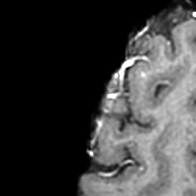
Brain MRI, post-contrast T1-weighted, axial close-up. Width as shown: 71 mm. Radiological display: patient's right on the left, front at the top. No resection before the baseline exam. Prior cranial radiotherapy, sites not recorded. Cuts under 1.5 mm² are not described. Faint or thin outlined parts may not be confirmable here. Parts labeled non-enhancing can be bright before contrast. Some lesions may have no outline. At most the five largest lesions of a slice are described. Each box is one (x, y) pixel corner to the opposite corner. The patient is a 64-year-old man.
Findings: There is an enhancing metastasis in the right frontal lobe, measuring 2 mm. Position: box (141, 72) to (146, 77).
Impression: Enhancing nodule in the right frontal lobe.